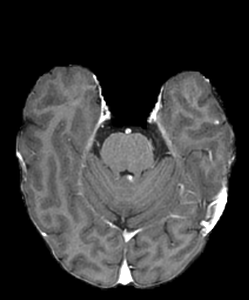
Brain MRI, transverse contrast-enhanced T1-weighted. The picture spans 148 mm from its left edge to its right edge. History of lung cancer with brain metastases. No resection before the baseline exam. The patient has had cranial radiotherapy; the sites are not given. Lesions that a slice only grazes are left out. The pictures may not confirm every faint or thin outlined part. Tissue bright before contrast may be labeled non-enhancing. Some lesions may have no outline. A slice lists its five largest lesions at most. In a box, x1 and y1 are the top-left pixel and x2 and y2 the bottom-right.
Two lesions are outlined on this slice. There is an enhancing metastasis near the midline, measuring 6 × 4 mm. Position: box x1=126 y1=174 x2=134 y2=182. In the left temporal lobe there is an enhancing metastasis, 4 mm. In the picture: box x1=214 y1=120 x2=220 y2=126.